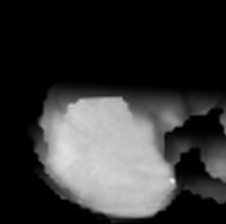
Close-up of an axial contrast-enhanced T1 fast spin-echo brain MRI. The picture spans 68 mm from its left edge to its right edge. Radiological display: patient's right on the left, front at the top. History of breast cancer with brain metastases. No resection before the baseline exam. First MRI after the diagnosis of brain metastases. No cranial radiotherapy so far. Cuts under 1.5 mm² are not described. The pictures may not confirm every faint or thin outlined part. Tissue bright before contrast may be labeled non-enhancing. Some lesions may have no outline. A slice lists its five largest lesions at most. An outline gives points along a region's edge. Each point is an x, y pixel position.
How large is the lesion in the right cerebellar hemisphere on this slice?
About 13 × 9 mm.
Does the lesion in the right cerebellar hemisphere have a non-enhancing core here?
No non-enhancing core is outlined in it.